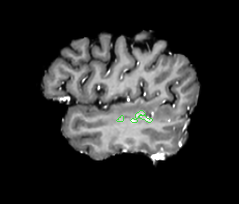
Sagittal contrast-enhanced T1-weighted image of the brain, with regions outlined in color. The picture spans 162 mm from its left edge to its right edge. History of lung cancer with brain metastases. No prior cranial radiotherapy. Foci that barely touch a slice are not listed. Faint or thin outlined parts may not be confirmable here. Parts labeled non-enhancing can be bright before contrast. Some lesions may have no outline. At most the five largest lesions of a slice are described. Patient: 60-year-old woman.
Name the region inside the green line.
A metastasis in the right temporal lobe measures 24 × 7 mm in four parts.